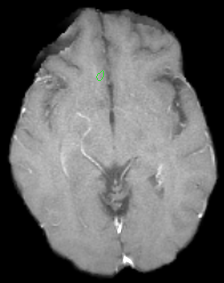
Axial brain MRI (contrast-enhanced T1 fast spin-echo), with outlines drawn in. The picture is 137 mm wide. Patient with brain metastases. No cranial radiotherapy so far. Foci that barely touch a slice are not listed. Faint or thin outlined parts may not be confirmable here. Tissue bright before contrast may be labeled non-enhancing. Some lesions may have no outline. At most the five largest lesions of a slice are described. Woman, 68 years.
Green: tumor.
Findings: A faint lesion in the paramedian frontal region measures 6 × 3 mm.